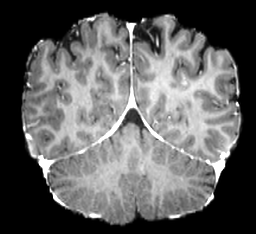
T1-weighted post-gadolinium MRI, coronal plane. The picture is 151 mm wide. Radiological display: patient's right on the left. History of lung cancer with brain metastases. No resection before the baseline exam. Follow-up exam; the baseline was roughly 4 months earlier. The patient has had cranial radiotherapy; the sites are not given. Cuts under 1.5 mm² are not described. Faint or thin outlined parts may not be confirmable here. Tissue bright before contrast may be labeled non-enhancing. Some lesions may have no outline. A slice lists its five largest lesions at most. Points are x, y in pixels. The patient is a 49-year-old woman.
- A metastasis, 9 × 5 mm, lies in the left parietal lobe. It has a part labeled non-enhancing. In the picture: (184, 89).